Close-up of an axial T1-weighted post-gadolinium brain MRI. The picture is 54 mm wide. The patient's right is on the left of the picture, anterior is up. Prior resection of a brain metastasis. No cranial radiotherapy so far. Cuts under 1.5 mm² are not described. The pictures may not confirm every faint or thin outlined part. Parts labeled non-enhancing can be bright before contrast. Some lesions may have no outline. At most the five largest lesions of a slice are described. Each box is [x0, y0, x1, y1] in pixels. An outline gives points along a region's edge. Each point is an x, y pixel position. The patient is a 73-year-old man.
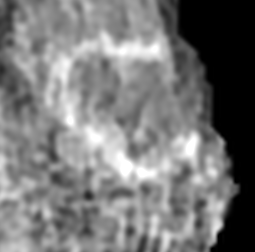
Findings: A resection cavity of 28 × 22 mm lies in the left frontal lobe. Position: box [68, 55, 190, 161]. There is enhancement along the surgical cavity in the left frontal lobe, measuring 39 mm long and up to 10 mm thick. Position: outline 105,38 119,43 168,41 165,57 145,62 133,59 119,65 107,55 83,56 69,87 82,115 104,125 130,160 159,160 177,148 181,135 197,135 200,154 179,168 169,187 125,187 92,168 65,163 61,123 45,100 45,57 54,48.
Impression: Enhancement along the surgical cavity in the left frontal lobe.